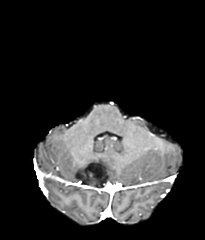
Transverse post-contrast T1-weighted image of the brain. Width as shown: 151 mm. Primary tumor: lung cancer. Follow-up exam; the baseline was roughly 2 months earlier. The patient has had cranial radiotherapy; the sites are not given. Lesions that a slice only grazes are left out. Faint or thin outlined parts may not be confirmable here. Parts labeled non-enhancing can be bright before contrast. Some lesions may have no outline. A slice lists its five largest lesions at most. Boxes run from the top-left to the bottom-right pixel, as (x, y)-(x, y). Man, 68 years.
- There is a surgical cavity in the right cerebellar hemisphere, 24 × 19 mm on this slice. Position: box (75, 162)-(108, 188).
- In the right cerebellar hemisphere there is enhancement along the surgical cavity, 3 mm. It is faint on this slice. Position: box (89, 173)-(93, 177).